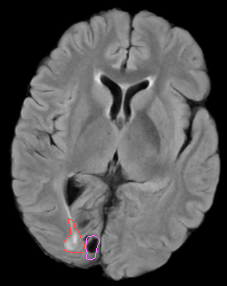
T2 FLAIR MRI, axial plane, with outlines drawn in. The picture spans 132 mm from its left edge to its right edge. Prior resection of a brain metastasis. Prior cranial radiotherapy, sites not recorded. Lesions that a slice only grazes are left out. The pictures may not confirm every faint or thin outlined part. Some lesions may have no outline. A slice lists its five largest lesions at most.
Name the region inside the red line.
Edema, covering 1.2 cm² of this slice.
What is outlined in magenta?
There is a surgical cavity near the tentorium on the right, 14 × 8 mm on this slice.